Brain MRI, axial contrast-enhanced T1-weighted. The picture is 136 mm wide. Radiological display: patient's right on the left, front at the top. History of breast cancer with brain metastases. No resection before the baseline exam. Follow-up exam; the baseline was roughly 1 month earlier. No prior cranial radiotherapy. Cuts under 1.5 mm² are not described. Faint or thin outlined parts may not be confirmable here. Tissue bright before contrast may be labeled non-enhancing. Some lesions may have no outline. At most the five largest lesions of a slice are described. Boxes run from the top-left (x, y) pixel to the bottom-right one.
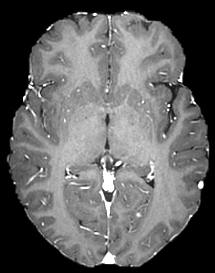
- Two metastases lie at this level.
- There is an enhancing metastasis in the right temporo-occipital region, measuring 3 mm. Location in the picture: box (43, 198) to (46, 202).
- In the left occipital lobe there is an enhancing nodule, 4 mm. In the picture: box (136, 212) to (141, 218).